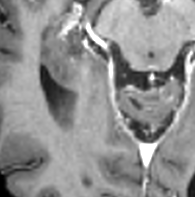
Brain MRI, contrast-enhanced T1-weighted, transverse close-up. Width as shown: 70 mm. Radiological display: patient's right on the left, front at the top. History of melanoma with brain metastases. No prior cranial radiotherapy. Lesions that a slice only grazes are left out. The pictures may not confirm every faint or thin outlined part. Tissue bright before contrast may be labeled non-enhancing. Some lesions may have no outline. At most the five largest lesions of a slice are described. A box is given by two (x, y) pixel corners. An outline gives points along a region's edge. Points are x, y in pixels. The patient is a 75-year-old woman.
- A metastasis, 18 × 10 mm in four parts, lies in the posterior fossa, near the midline. In the picture: largest parts at outline (127, 85) (133, 85) (137, 87) (139, 91) (142, 91) (144, 93) (145, 93) (147, 91) (149, 91) (152, 87) (156, 87) (157, 88) (157, 91) (155, 91) (153, 93) (147, 93) (145, 95) (144, 96) (144, 95) (142, 93) (139, 93) (137, 91) (127, 91) (126, 90) (126, 86) and outline (160, 87) (165, 88) (163, 93) (159, 92) and outline (167, 96) (174, 98) (170, 106) (164, 104).
- A lesion, 2 mm, lies near the midline. It barely stands out from the surrounding brain here. Position: box (126, 93)-(132, 97).
- A metastasis, 2 mm, lies in the cerebellum near the midline. Location in the picture: box (151, 126)-(157, 132).